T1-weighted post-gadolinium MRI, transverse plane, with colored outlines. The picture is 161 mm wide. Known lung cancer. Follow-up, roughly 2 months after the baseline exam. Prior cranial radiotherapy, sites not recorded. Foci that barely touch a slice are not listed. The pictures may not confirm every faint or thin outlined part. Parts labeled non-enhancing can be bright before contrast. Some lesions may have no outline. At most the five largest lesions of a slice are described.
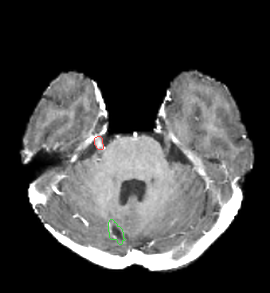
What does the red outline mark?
An enhancing metastasis on the right measures 8 × 6 mm.
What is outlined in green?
Postoperative cavity in the right posterior fossa, 16 × 9 mm.